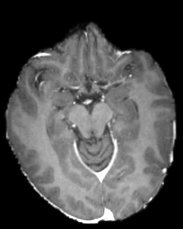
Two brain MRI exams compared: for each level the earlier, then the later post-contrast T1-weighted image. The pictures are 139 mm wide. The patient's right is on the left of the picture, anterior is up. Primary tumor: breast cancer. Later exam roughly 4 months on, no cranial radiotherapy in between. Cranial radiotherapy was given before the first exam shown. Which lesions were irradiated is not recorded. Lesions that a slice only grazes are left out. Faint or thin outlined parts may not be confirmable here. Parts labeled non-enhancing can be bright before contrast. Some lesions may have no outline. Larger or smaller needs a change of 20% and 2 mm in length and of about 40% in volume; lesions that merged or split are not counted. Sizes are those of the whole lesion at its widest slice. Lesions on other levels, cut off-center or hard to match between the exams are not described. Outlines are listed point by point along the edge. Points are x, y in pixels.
Level 1, earlier: lesion on the right, 61 mm, parts at outline 29,180 32,182 32,185 30,185 and outline 33,186 44,194 46,198 49,199 52,203 58,205 62,210 64,210 68,213 72,214 74,216 77,216 79,217 80,219 89,219 91,221 95,220 97,221 97,223 91,224 90,223 78,222 76,219 73,219 71,217 66,216 65,214 61,213 61,212 58,210 56,207 53,207 52,205 48,204 48,203 39,195.
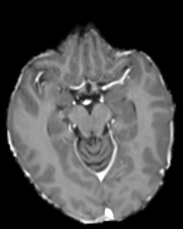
Level 1, later: the lesion on the right has a volume of 15 mL, previously 6.1 mL, largest parts at outline 7,131 10,131 10,133 12,134 13,143 14,146 16,147 18,158 14,156 12,151 10,150 10,145 7,140 and outline 24,167 25,168 26,168 28,170 29,173 30,174 31,174 31,176 32,177 32,179 33,180 34,180 34,182 36,184 37,184 37,185 38,186 38,189 36,188 35,188 35,187 33,184 31,184 30,183 30,180 28,178 28,176 27,175 26,175 24,172 23,172 23,170 22,169 and (43, 54).
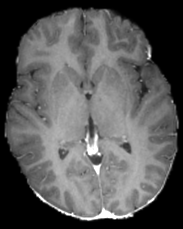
Level 2, earlier: lesion on the right, 61 mm, (37, 193).
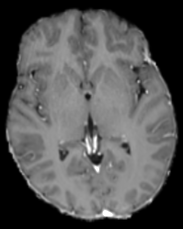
Level 2, later: the lesion on the right has a volume of 15 mL, previously 6.1 mL, largest parts at outline 6,134 9,134 9,141 6,138 and outline 11,143 14,149 14,153 16,154 16,157 21,165 22,171 25,174 25,176 29,179 32,185 36,189 42,192 52,204 45,202 42,199 38,199 37,194 29,187 28,182 23,178 22,173 19,171 16,162 14,161 13,155 9,152 9,144 and outline 60,208 66,211 61,215.
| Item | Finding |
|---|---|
| Lesions described | 1 |